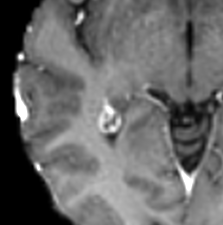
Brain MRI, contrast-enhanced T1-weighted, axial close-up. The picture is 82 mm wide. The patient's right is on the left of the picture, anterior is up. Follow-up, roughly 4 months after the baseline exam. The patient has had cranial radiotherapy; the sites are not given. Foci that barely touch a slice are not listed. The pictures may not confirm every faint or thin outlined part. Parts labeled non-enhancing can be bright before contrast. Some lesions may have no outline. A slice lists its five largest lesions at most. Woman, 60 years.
{"lesion 1": "metastasis in the right cerebral hemisphere, 11 × 9 mm"}